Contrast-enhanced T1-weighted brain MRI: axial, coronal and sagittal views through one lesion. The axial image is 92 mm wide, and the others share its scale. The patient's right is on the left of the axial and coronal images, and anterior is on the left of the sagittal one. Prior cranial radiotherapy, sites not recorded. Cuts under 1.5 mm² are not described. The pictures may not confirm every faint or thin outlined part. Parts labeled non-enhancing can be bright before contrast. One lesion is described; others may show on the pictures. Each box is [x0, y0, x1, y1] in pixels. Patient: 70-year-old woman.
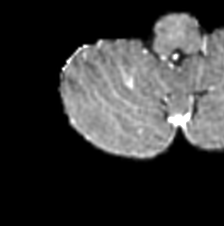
Axial: 10 × 4 mm, box [118, 66, 133, 88].
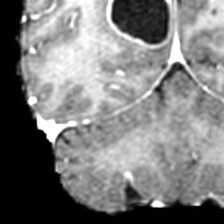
Coronal: 7 × 4 mm, box [123, 170, 135, 186].
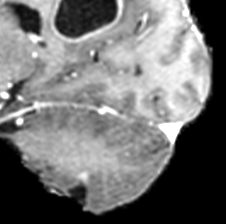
Sagittal: 7 × 5 mm, box [74, 172, 88, 185].
The images show enhancement along the surgical cavity in the right cerebellar hemisphere. It extends over 10 mm in the axial plane and 6 mm in height; volume 0.08 mL.